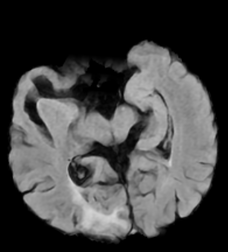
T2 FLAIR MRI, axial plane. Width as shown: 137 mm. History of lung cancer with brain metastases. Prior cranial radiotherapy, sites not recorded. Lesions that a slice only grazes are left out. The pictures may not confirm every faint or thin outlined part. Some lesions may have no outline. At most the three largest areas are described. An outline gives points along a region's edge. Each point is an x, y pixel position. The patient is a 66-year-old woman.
An area of bright signal 44 × 24 mm across, edema or treatment change, touches no outlined lesion on this slice. Extent of the bright signal: outline 70,183 83,190 82,194 88,203 97,206 104,212 109,213 116,206 121,206 122,210 119,213 119,217 127,221 127,229 123,230 119,228 115,232 95,232 85,229 81,225 81,217 83,214 81,208 72,200 72,194 69,187.